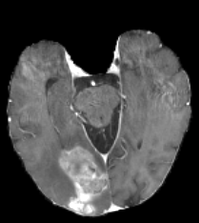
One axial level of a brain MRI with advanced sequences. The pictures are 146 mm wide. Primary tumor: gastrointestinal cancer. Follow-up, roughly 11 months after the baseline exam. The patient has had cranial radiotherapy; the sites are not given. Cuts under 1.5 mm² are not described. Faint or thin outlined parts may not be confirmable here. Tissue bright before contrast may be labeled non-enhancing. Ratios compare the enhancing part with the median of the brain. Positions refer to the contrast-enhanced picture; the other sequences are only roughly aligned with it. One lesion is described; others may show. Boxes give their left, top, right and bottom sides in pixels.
Post-contrast T1-weighted image.
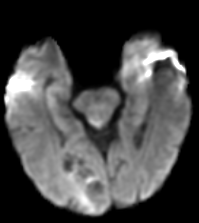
Diffusion-weighted image.
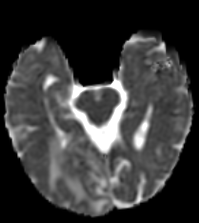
ADC map.
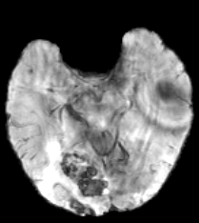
Susceptibility-weighted image.
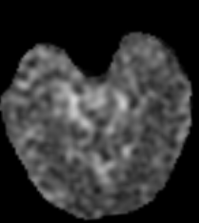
ASL perfusion image.
In the right parieto-occipital region there is a lesion, 53 × 35 mm. It has a part labeled non-enhancing. In the picture: box left=58, top=146, right=109, bottom=216.